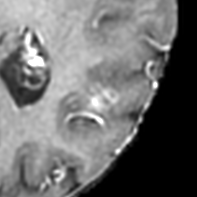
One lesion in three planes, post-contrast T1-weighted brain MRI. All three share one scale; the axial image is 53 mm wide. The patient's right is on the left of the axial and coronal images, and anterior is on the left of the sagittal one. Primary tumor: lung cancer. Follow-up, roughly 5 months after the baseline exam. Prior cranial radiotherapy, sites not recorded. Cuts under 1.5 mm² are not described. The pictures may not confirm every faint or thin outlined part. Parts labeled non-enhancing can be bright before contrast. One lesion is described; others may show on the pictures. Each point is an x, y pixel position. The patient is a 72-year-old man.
Axial: 9 × 6 mm, (101, 101).
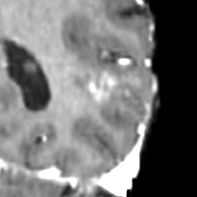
Coronal: 13 × 9 mm in two parts, parts at (108, 81) and (127, 93).
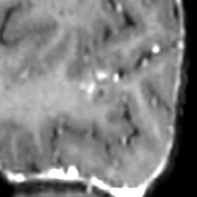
Sagittal: 10 × 6 mm, (90, 87).
There is an enhancing lesion in the left temporoparietal region. It measures 9 × 6 mm in the axial plane and 8 mm in total height, with a volume of 0.20 mL.